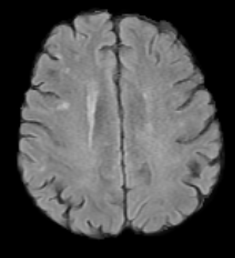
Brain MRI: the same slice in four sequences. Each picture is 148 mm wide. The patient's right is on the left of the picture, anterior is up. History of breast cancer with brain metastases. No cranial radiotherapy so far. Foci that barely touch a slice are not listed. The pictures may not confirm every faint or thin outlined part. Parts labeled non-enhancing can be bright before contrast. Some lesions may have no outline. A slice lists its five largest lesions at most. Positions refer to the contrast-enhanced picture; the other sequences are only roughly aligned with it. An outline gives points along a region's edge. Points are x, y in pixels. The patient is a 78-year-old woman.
FLAIR image.
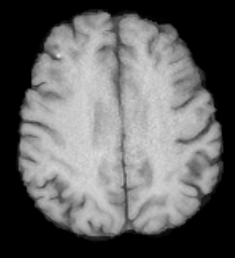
Pre-contrast T1-weighted image.
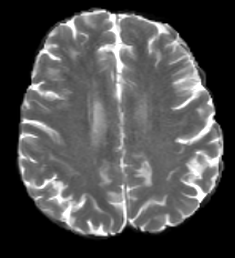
T2-weighted image.
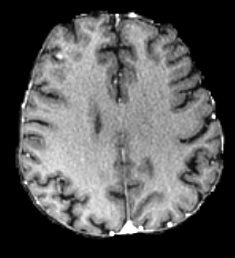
Post-contrast T1-weighted image.
- There is an enhancing lesion in the right frontal lobe, measuring 5 × 4 mm. In the picture: outline 57,53 61,53 63,55 63,59 57,59 56,57.